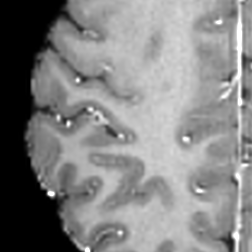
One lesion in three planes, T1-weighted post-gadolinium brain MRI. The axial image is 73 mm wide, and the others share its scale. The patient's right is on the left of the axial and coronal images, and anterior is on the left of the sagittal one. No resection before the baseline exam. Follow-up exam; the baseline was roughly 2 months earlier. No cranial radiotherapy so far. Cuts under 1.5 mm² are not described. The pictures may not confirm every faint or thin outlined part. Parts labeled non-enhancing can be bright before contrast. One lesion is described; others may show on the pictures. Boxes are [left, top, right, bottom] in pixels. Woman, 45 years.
Axial: 6 × 5 mm, box [89, 110, 108, 125].
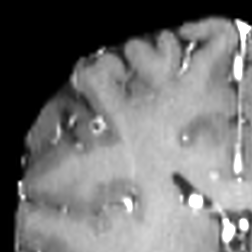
Coronal: 6 × 5 mm, box [89, 120, 107, 135].
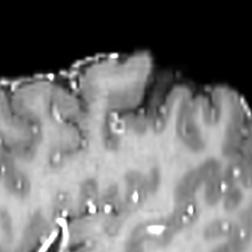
Sagittal: 5 × 4 mm, box [110, 120, 125, 132].
The images show a metastasis in the right parietal lobe. It measures 6 × 5 mm in the axial plane and 5 mm in total height, with a volume of 0.05 mL.